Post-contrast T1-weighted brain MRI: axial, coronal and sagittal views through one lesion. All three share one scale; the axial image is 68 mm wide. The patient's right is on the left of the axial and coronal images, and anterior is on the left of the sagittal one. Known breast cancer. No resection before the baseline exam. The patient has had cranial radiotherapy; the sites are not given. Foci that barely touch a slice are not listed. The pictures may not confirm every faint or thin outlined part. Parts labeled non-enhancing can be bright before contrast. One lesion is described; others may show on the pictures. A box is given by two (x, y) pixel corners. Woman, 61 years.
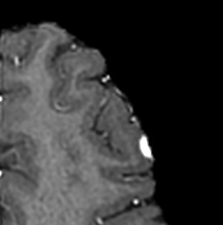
Axial: 9 × 4 mm, box (139, 134)-(153, 161).
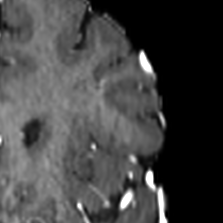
Coronal: 10 × 4 mm, box (138, 50)-(157, 80).
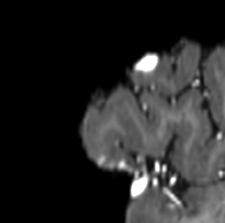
Sagittal: 9 × 6 mm, box (135, 52)-(160, 73).
The images show an enhancing metastasis at the surface of the left frontal lobe. It measures 9 × 4 mm in the axial plane and 9 mm in total height, with a volume of 0.12 mL.